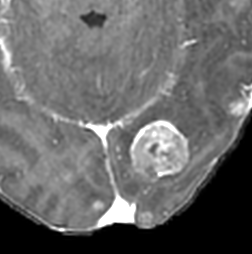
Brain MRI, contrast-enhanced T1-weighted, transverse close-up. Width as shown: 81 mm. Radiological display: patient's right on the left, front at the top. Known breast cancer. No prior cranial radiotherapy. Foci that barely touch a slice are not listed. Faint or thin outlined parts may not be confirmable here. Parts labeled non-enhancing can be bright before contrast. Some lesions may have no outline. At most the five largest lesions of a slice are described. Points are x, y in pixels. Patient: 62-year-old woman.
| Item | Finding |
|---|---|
| Lesion 1 | metastasis in the right occipital lobe, 5 × 5 mm, with a part labeled non-enhancing; (60, 206) |
| Lesion 2 | metastasis in the paramedian occipital region, 4 mm; (97, 205) |
| Lesion 3 | enhancing lesion near the tentorium on the left, 21 × 20 mm, partly non-enhancing; (159, 149) |
| Lesion 4 | enhancing nodule in the left occipital lobe, 4 mm; (147, 213) |
| Lesion 5 | enhancing nodule in the left temporo-occipital region, 8 × 6 mm; (239, 107) |